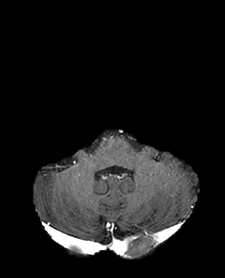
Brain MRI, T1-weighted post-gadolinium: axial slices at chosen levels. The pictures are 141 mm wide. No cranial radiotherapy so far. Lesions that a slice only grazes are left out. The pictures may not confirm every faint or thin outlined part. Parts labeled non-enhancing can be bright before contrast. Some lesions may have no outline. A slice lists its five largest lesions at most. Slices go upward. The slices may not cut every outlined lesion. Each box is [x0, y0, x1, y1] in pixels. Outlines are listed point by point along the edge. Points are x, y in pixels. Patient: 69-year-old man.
Slice 1: No lesion marked on this slice.
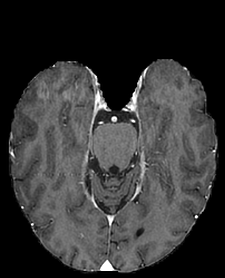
Slice 2: No lesion marked on this slice.
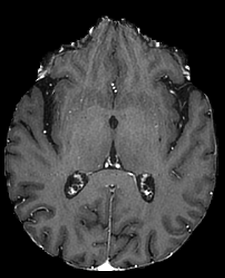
Slice 3: No metastasis recorded here.
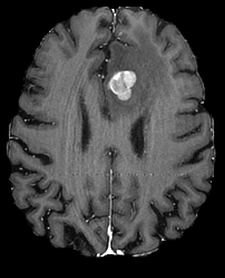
Slice 4: Metastasis in the left cerebral hemisphere, 20 × 18 mm, (121, 83); enhancing nodule in the paramedian frontal region, 3 mm, (120, 34).
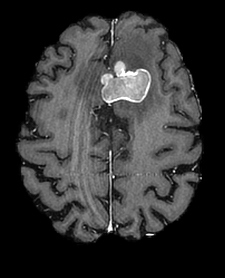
Slice 5: Metastasis in the left cerebral hemisphere, 35 × 30 mm, (121, 84).
- Two metastases are outlined on this exam, with a total volume of 14 mL.
- The largest by volume lies in the left cerebral hemisphere and measures 35 × 30 mm.